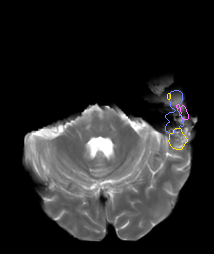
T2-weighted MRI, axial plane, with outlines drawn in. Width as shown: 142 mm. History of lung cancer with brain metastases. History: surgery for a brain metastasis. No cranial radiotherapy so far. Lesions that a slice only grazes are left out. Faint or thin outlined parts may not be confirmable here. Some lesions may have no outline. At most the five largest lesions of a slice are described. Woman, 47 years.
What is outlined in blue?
Outlined tumor tissue in the left temporal lobe measures 29 mm long and up to 8 mm thick.
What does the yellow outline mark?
Edema, covering 1.1 cm² of this slice.
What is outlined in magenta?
There is a surgical cavity in the left temporal lobe, 9 × 5 mm on this slice.